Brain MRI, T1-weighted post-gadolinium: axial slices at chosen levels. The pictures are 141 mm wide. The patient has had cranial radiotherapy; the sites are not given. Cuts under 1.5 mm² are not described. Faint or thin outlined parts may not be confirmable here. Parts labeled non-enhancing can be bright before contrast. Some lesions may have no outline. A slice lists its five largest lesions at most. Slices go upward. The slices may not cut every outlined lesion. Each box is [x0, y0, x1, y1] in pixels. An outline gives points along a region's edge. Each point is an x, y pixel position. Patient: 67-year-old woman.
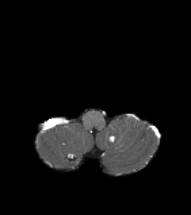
Slice 1: Enhancing metastasis in the right cerebellar hemisphere, 7 × 4 mm, (70, 155); enhancing metastasis in the left cerebellar hemisphere, 7 × 6 mm, (111, 138).
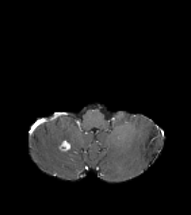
Slice 2: Enhancing nodule in the right cerebellar hemisphere, 9 × 8 mm, (65, 146).
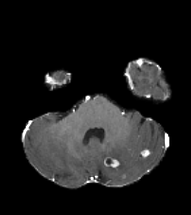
Slice 3: Enhancing lesion in the left cerebellar hemisphere, 13 × 9 mm, (109, 161); metastasis in the left cerebellar hemisphere, 10 × 6 mm, (145, 153).
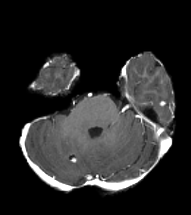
Slice 4: Enhancing lesion in the right cerebellar hemisphere, 7 × 5 mm, (74, 160); enhancing metastasis in the left temporal lobe, 6 × 5 mm, (163, 103).
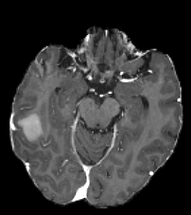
Slice 5: Surgical cavity in the right temporal lobe, 23 × 20 mm; (32, 127).
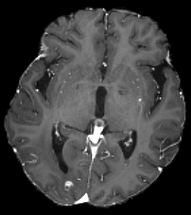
Slice 6: Enhancing nodule in the right occipital lobe, 9 × 7 mm, (68, 183).
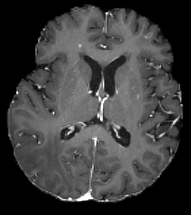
Slice 7: Enhancing nodule in the right frontal lobe, 3 mm, (79, 45); poorly enhancing lesion in the left frontal lobe, 8 × 5 mm, (149, 34).
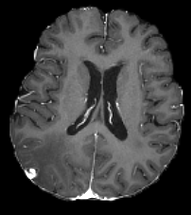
Slice 8: Enhancing metastasis in the right parieto-occipital region, 10 × 9 mm, (30, 172).
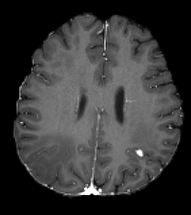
Slice 9: Enhancing nodule in the left parietal lobe, 8 × 6 mm, (140, 153).
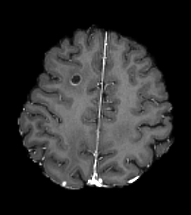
Slice 10: Enhancing lesion in the right parieto-occipital region, 5 mm, (64, 182); poorly enhancing lesion in the right frontal lobe, 11 × 10 mm, (76, 79).
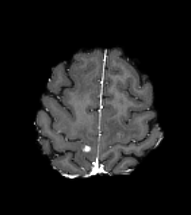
Slice 11: Metastasis in the right frontoparietal region, 8 × 6 mm, (86, 148); lesion in the left frontoparietal region, 7 × 6 mm, (119, 134).
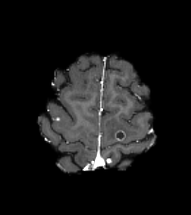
Slice 12: Enhancing lesion in the right frontoparietal region, 5 mm, (57, 118); lesion in the right frontoparietal region, 3 mm, (86, 147); metastasis in the left parietal lobe, 5 × 5 mm, (108, 161); faint lesion in the left frontoparietal region, 10 × 10 mm, (120, 135).
Outlined metastases on these slices: 18. The largest by volume, 11 × 10 mm, is in the right frontal lobe. Surgical cavity in the right temporal lobe, 23 × 20 mm, with no outlined tumor touching it.